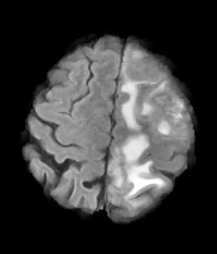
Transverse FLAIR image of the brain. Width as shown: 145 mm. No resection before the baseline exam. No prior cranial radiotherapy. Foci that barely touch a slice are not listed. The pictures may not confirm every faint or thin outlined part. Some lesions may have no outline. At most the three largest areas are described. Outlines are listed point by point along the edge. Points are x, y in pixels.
- Bright signal of 71 × 42 mm, in keeping with edema, joins two lesions; the largest, 32 × 26 mm, lies in the left frontal lobe. Extent of the bright signal: outline (125, 52) (123, 74) (129, 81) (156, 82) (168, 75) (169, 87) (184, 102) (176, 103) (169, 92) (164, 92) (154, 95) (150, 104) (155, 109) (155, 119) (165, 121) (173, 129) (187, 126) (186, 139) (165, 136) (151, 129) (145, 116) (137, 121) (140, 131) (127, 127) (120, 112) (120, 106) (129, 98) (120, 91), except outline (148, 86) (150, 87) (150, 90) (146, 92) (141, 97) (141, 105) (138, 105) (137, 104) (137, 98) (139, 97) (141, 88).
- Bright signal of 50 × 37 mm, in keeping with edema, lies around a 27 × 18 mm lesion in the left frontoparietal region. Extent of the bright signal: outline (139, 133) (147, 136) (150, 142) (150, 147) (142, 155) (140, 161) (144, 162) (151, 160) (151, 174) (161, 178) (166, 186) (162, 189) (149, 187) (143, 190) (136, 198) (139, 199) (142, 197) (147, 199) (147, 202) (137, 208) (132, 208) (120, 193) (129, 190) (127, 176) (124, 171) (127, 157) (125, 154) (113, 155) (113, 151) (130, 136) (135, 136).
- A further patch of bright signal, 10 × 5 mm, borders the same lesion. Extent of the bright signal: outline (112, 179) (113, 181) (115, 182) (115, 186) (114, 186) (113, 187) (115, 189) (116, 189) (116, 190) (118, 193) (112, 193) (110, 192) (110, 187) (112, 185).